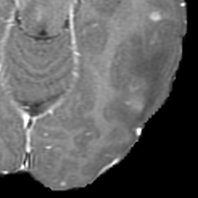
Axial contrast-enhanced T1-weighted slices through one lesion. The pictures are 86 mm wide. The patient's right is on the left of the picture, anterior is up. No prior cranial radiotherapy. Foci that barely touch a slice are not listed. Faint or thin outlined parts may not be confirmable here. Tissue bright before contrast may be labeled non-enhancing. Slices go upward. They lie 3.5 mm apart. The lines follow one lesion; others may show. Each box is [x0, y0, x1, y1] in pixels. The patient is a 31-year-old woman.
Slice 1: the lesion has no outline here.
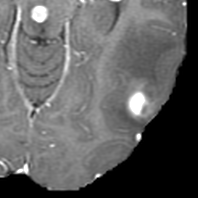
Slice 2: 14 × 12 mm, box [126, 88, 155, 119].
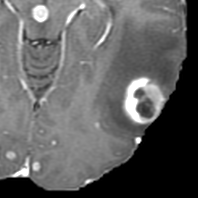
Slice 3: 21 × 19 mm, with a non-enhancing core, box [122, 76, 165, 124].
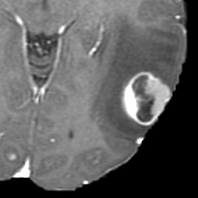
Slice 4: 24 × 22 mm, with a non-enhancing core, box [122, 71, 171, 127].
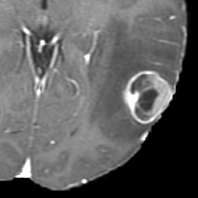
Slice 5: 24 × 22 mm, with a non-enhancing core, box [122, 71, 174, 124].
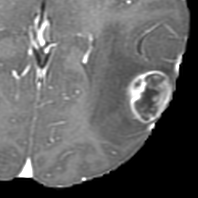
Slice 6: 25 × 20 mm, with a non-enhancing core, box [127, 69, 173, 124].
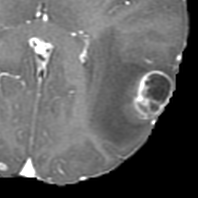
Slice 7: 24 × 17 mm, with a non-enhancing core, box [132, 69, 174, 121].
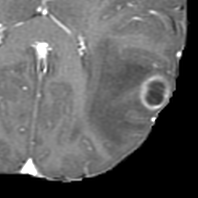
Slice 8: 17 × 14 mm, with a non-enhancing core, box [138, 74, 171, 111].
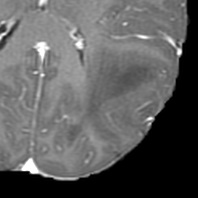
Slice 9: the lesion has no outline here.
Findings: There is a ring-enhancing metastasis in the left temporoparietal region. It measures 25 × 20 mm in the axial plane and 27 mm in total height, with a volume of 6.9 mL. About 34% of the lesion does not enhance.